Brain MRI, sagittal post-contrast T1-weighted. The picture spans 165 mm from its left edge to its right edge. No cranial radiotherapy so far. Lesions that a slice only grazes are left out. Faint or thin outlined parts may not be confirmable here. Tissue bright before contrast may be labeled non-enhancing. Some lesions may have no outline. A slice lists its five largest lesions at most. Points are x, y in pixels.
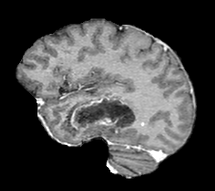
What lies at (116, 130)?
Enhancement along the surgical cavity, 2 mm, lies in the left temporal lobe.